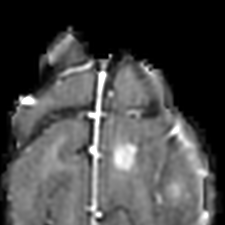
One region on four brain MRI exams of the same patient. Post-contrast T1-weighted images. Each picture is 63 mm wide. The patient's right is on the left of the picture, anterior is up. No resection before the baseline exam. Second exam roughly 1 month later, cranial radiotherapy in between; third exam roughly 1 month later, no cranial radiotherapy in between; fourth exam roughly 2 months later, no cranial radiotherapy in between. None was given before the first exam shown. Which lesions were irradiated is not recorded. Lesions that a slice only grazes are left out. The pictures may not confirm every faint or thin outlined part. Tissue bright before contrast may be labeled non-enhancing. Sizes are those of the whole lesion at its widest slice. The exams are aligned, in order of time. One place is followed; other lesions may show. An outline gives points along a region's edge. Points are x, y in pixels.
First exam: 9 × 7 mm, 0.31 mL, outline (128, 143) (136, 147) (136, 166) (131, 171) (120, 171) (112, 157) (114, 149).
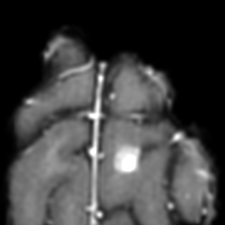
Second exam: 9 × 8 mm, 0.34 mL, outline (122, 146) (139, 150) (139, 167) (132, 174) (121, 174) (114, 168) (114, 156).
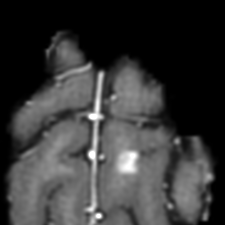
Third exam: 8 × 7 mm, 0.25 mL, outline (125, 151) (138, 151) (141, 154) (141, 166) (134, 174) (119, 170) (119, 154).
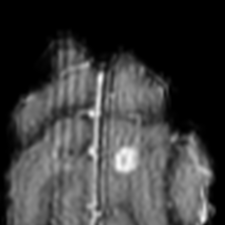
Fourth exam: 9 × 7 mm, 0.27 mL, outline (120, 146) (135, 146) (139, 150) (139, 165) (123, 174) (114, 166) (114, 156).
Findings: A metastasis in the left frontal lobe is followed. On the second exam, it measures about the same, 9 mm. On the third exam, it measures 8 mm, previously 9 mm (volume 0.34 to 0.25 mL). On the fourth exam, it measures about the same, 9 mm.
Impression: Stable lesion in the left frontal lobe.